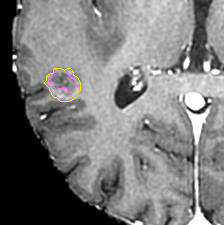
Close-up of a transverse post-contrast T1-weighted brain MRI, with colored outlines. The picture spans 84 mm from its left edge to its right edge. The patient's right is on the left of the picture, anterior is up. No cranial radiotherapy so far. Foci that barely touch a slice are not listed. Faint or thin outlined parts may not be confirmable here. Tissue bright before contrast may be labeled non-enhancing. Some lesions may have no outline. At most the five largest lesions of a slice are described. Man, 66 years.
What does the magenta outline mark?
The non-enhancing core, 10 × 7 mm.
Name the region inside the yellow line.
A poorly enhancing lesion in the right temporoparietal region measures 13 × 12 mm.